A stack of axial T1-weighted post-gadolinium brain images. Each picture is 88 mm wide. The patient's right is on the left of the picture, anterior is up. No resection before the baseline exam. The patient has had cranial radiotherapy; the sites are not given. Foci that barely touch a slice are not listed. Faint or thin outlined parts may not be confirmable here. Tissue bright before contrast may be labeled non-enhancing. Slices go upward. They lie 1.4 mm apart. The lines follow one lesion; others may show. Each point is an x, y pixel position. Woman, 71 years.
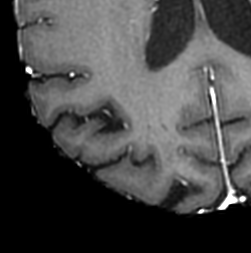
Slice 1: the lesion has no outline here.
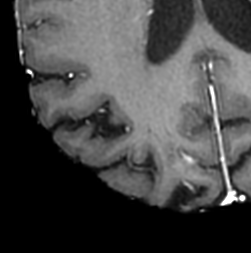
Slice 2: 7 × 6 mm in two parts, parts at (179, 166) and (189, 159).
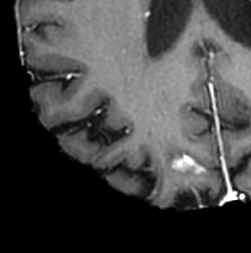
Slice 3: 12 × 7 mm, (186, 162).
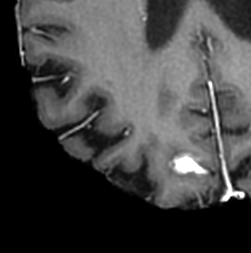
Slice 4: 14 × 9 mm, (185, 163).
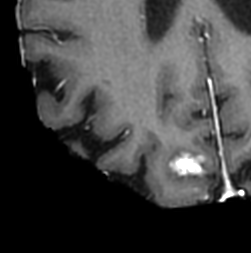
Slice 5: 14 × 10 mm, (185, 164).
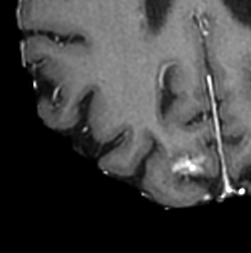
Slice 6: 13 × 8 mm, (185, 165).
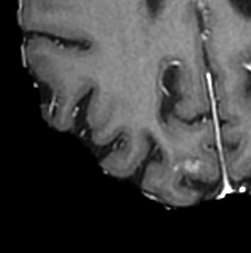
Slice 7: 10 × 5 mm, (189, 166).
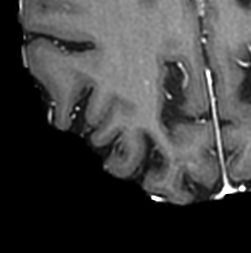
Slice 8: 2 mm, faint, (189, 163).
- There is a metastatic lesion in the right parietal lobe.
- It measures 14 × 10 mm in the axial plane and 10 mm in total height, with a volume of 0.43 mL.